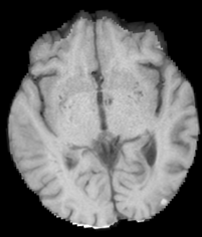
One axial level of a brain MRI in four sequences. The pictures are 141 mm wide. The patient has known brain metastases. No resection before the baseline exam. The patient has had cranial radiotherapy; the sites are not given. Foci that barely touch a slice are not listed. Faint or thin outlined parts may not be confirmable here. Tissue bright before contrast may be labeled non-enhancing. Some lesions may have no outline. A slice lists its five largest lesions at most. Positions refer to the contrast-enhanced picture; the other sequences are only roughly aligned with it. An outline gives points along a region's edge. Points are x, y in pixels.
Unenhanced T1-weighted image.
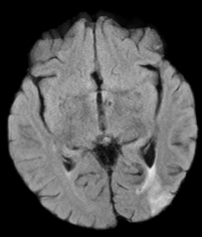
T2 FLAIR image.
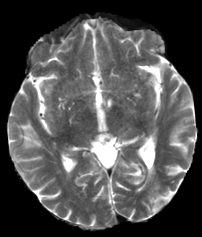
T2-weighted image.
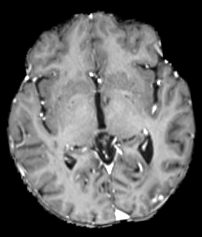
Post-contrast T1-weighted image.
Findings: A sheet-like enhancing lesion, 23 mm from end to end in two parts, lies over the left parieto-occipital region. Its center does not enhance. T2/FLAIR-bright signal of 23 × 19 mm, in keeping with edema, is outlined beside it. Position: parts at outline 156,194 159,195 162,194 165,198 167,196 169,196 169,198 167,201 167,203 163,204 158,210 156,210 152,212 152,209 156,207 160,203 159,201 158,203 150,204 150,201 155,197 and outline 173,188 175,188 174,192 170,194 170,191 172,190.
Impression: Sheet-like enhancing lesion over the left parieto-occipital region.